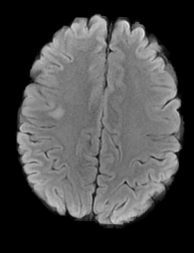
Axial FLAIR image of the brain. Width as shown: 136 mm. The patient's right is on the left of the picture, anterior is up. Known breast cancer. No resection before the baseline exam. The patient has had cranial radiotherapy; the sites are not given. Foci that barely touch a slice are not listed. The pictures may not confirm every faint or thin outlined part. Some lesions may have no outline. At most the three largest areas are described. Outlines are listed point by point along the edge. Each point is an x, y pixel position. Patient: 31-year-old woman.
- Edema of 12 × 10 mm is seen at this level, with no outlined lesion in it. Extent of the bright signal: outline 58,105 64,109 64,115 56,119 47,112 55,109.